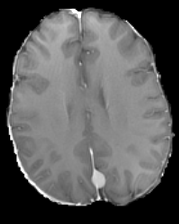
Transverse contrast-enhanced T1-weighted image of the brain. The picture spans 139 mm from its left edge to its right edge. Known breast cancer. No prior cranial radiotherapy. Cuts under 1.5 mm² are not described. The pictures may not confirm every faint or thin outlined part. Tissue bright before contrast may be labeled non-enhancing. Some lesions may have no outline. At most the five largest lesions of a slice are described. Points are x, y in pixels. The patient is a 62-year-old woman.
- A plaque-like enhancing deposit, 141 mm from end to end in five parts, lies over the right cerebral hemisphere. Position: largest parts at (11, 95) and (51, 198) and (16, 56).
- There is a faint lesion in the right frontal lobe, measuring 2 mm. In the picture: (57, 12).
- A sheet-like enhancing lesion over the left frontal region measures 54 mm from end to end in two parts. Its enhancement is faint at this level. In the picture: parts at (128, 24) and (152, 64).